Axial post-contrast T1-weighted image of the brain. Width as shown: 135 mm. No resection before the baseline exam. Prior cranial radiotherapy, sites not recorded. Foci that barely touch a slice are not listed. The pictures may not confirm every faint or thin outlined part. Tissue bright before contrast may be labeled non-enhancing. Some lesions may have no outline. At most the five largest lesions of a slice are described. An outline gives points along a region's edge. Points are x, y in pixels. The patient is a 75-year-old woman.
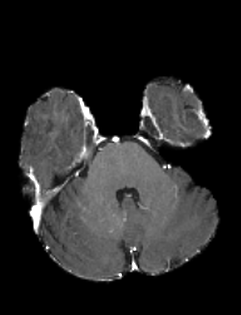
Findings: Over the left temporal region there is a sheet-like enhancing lesion, 15 mm long and up to 5 mm thick. Location in the picture: outline 202,103 204,112 209,119 209,123 211,126 210,129 206,129 197,118 197,109.
Impression: Sheet-like enhancing lesion over the left temporal region.